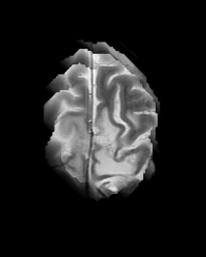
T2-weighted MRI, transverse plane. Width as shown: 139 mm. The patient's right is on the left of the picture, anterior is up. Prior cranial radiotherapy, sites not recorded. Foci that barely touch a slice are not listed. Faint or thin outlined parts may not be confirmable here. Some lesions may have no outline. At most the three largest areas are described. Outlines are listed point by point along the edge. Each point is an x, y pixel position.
A lesion of 20 × 12 mm in the right frontal lobe has surrounding bright signal, in keeping with edema, over 53 × 26 mm. Extent of the bright signal: outline 81,101 85,103 87,109 85,116 85,130 79,129 76,132 74,141 72,143 72,153 76,157 83,157 83,179 78,178 76,173 70,167 59,162 48,151 50,143 53,140 61,140 63,142 63,147 59,153 61,155 64,155 69,152 68,142 73,135 71,133 61,134 61,119 64,111 68,109 76,109.